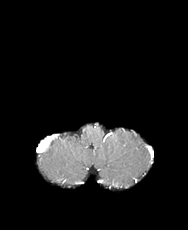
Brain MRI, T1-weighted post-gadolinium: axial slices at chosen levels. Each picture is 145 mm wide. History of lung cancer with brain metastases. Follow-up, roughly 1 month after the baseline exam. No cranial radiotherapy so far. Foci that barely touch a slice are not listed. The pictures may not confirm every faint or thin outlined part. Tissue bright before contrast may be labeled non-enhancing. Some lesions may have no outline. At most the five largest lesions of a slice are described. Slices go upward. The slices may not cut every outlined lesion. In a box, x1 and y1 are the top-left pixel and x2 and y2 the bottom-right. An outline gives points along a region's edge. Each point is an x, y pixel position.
Slice 1: No metastasis is outlined at this level.
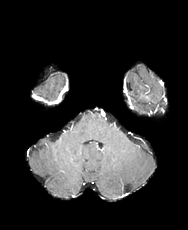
Slice 2: No lesion marked on this slice.
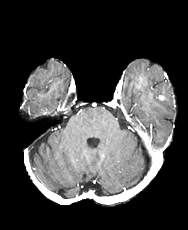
Slice 3: Enhancing lesion in the left temporal lobe, 6 × 5 mm, (161, 97).
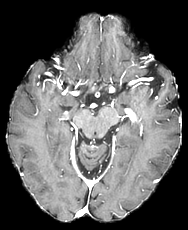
Slice 4: No metastasis is outlined at this level.
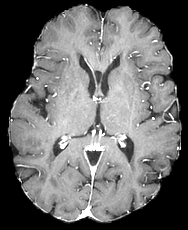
Slice 5: Enhancing metastasis in the left parieto-occipital region, 4 mm, (140, 204).
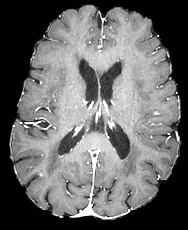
Slice 6: Enhancing nodule in the right parieto-occipital region, 4 mm, (40, 174).
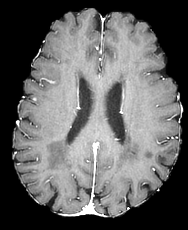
Slice 7: Enhancing metastasis in the right frontal lobe, 4 mm, (34, 98).
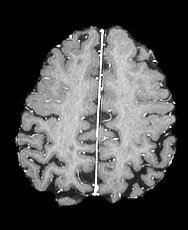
Slice 8: Enhancing nodule in the left cerebral hemisphere, 4 mm, (108, 110).
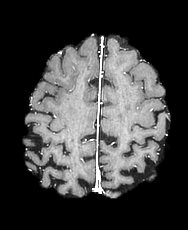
Slice 9: Lesion in the paramedian frontal region, 4 mm, (105, 99).
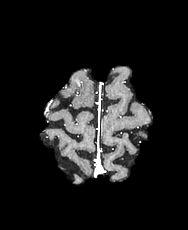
Slice 10: Metastatic lesion in the right frontal lobe, 10 × 8 mm, (77, 80).
{"metastases": "7, total 0.48 mL", "largest by volume": "10 × 8 mm in the right frontal lobe"}